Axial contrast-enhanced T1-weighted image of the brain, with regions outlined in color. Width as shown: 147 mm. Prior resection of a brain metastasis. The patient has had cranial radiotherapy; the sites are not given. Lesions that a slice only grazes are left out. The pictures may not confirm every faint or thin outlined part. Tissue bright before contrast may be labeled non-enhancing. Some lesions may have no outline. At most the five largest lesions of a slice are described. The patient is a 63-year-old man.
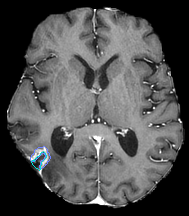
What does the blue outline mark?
In the right cerebral hemisphere there is enhancement along the surgical cavity, 17 mm long and up to 6 mm thick.
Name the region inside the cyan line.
Postoperative cavity in the right cerebral hemisphere, 14 × 10 mm.